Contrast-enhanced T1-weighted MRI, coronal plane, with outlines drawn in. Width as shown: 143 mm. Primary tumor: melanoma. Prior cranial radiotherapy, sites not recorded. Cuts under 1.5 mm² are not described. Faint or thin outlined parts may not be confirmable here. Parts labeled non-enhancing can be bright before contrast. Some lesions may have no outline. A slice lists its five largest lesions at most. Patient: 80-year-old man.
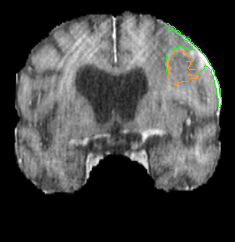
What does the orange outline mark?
The non-enhancing core, 21 × 20 mm.
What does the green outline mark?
Over the left frontal region there is a plaque-like enhancing deposit, 60 mm from end to end in three parts. A rim of enhancement surrounds a non-enhancing core.